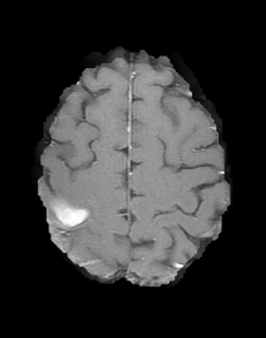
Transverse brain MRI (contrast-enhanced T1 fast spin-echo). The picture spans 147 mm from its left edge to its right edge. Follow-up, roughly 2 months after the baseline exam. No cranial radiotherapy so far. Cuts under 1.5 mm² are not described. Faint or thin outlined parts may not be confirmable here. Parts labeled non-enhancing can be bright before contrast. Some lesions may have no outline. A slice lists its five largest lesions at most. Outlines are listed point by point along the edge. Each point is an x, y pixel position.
Findings: A metastatic lesion in the right frontoparietal region measures 20 × 12 mm. It has a part labeled non-enhancing. Position: outline (56, 205) (61, 205) (67, 210) (88, 211) (89, 216) (84, 223) (75, 228) (68, 228) (59, 221).
Impression: Lesion in the right frontoparietal region.